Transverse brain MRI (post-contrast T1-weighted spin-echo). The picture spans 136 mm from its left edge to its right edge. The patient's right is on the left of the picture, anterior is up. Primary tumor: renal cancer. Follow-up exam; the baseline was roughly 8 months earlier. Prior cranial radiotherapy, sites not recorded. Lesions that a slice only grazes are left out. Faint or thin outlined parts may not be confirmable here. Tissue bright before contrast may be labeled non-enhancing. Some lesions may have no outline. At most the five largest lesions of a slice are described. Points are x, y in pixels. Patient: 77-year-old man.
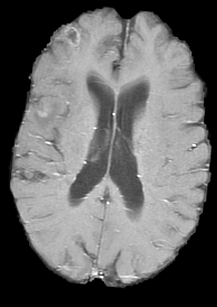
Findings: There is a faint lesion in the right frontal lobe, measuring 14 × 10 mm. Location in the picture: (72, 35). There is a lesion in the left parieto-occipital region, measuring 3 mm. It is faint on this slice. In the picture: (137, 256).
Impression: Multiple brain metastases.